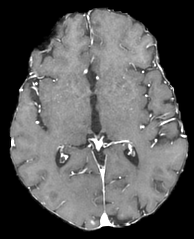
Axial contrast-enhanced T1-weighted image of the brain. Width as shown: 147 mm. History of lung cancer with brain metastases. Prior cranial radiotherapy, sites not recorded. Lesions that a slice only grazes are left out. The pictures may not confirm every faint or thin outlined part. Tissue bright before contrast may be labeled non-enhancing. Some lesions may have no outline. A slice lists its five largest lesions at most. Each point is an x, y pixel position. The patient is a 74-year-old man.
Findings: A metastasis in the right occipital lobe measures 5 mm. Position: (92, 222).
Impression: Metastasis in the right occipital lobe.